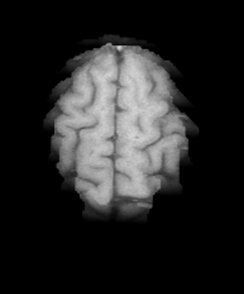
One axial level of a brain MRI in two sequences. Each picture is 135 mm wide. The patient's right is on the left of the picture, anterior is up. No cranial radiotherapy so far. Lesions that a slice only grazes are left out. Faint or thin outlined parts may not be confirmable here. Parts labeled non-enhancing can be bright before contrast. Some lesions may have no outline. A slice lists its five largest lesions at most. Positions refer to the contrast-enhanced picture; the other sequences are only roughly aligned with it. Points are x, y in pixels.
Pre-contrast T1-weighted image.
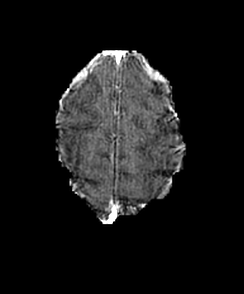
Post-contrast T1-weighted image.
Findings: Three lesions are outlined on this slice. A plaque-like enhancing deposit, 46 mm from end to end in two parts, lies over the right frontal region. Position: parts at (56, 119) and (82, 75). There is a sheet-like enhancing lesion over the left frontal region, measuring 20 mm long and up to 6 mm thick. In the picture: (152, 73). A plaque-like enhancing deposit, 21 mm from end to end in two parts, lies over the left cerebral hemisphere. In the picture: parts at (165, 191) and (178, 169).
Impression: Multiple brain metastases.